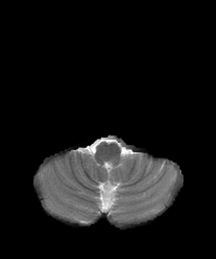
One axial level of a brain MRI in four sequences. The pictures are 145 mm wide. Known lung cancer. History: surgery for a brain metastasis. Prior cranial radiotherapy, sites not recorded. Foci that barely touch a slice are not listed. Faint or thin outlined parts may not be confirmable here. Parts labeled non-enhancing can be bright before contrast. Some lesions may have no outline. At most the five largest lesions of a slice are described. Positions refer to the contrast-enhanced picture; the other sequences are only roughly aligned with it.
T2-weighted image.
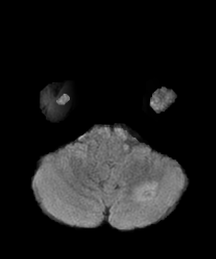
T2 FLAIR image.
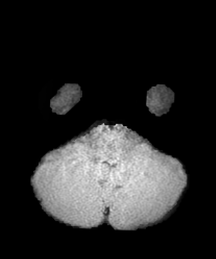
Pre-contrast T1-weighted image.
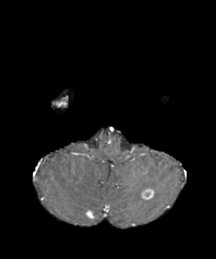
T1-weighted post-gadolinium image.
- Two metastases lie at this level.
- An enhancing metastasis, 8 × 6 mm, lies in the right cerebellar hemisphere. There is no edema around it at this level.
- An enhancing lesion, 11 × 8 mm, lies in the left cerebellar hemisphere. A non-enhancing core lies within it. Bright T2/FLAIR signal (edema or treatment change) of 16 × 12 mm surrounds it.